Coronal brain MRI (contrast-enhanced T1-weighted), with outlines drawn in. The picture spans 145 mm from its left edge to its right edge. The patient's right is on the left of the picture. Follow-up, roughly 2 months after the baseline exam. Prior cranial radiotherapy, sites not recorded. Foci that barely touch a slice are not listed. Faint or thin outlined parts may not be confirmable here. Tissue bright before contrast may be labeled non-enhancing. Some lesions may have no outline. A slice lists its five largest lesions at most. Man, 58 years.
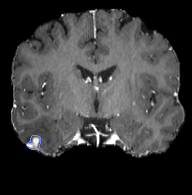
Blue: tumor.
- An enhancing metastasis in the right temporal lobe measures 12 × 11 mm.